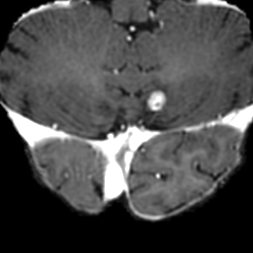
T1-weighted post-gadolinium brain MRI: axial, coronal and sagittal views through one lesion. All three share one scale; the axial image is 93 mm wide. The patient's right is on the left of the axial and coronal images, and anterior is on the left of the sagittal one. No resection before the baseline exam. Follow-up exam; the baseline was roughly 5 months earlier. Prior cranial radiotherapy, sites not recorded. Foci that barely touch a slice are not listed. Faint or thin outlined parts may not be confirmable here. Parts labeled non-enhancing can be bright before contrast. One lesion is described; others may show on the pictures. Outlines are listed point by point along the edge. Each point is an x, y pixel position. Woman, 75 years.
Axial: 9 × 8 mm, outline 155,90 161,90 168,96 164,108 159,112 147,108 147,98.
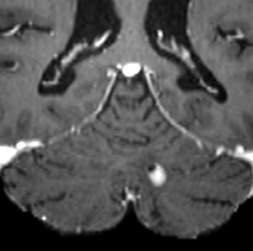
Coronal: 11 × 8 mm, outline 150,162 158,162 165,166 168,180 163,187 153,187 148,180 144,165.
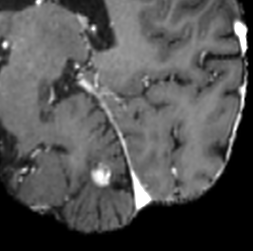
Sagittal: 11 × 9 mm, outline 93,161 103,162 110,166 112,178 109,187 96,187 92,184 90,170.
- There is an enhancing nodule in the left cerebellar hemisphere.
- Overall size: 9 × 8 mm axially, 10 mm craniocaudally; volume 0.33 mL.
- About 9% of the lesion does not enhance.